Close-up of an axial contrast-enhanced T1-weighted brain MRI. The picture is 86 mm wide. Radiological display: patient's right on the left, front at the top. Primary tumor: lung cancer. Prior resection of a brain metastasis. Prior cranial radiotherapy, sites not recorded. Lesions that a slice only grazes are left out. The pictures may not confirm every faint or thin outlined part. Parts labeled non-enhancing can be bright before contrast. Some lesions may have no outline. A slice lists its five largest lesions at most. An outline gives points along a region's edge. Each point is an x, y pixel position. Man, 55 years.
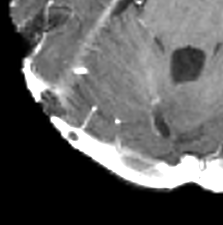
{"cavity": "in the right posterior fossa, 17 × 8 mm; outline (157, 98) (162, 105) (159, 110) (163, 113) (164, 118) (170, 122) (170, 138) (161, 141) (157, 139) (150, 123) (151, 105)"}